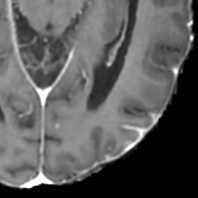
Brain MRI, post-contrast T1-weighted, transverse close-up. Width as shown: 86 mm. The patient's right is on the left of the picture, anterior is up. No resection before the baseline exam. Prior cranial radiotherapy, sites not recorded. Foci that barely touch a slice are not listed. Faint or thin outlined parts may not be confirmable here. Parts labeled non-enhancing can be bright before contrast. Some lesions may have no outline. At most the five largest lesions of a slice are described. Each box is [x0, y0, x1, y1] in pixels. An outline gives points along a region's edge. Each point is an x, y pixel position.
- A lesion, 3 mm, lies in the paramedian occipital region. It is faint on this slice. In the picture: box [54, 123, 61, 130].
- A sheet-like enhancing lesion, 29 mm from end to end in three parts, lies over the left parieto-occipital region. Position: parts at box [106, 156, 113, 160] and outline 125,125 133,126 136,128 148,128 149,131 146,132 144,134 144,136 141,139 141,141 138,144 135,145 128,152 123,154 122,153 125,149 125,147 128,143 130,142 134,142 138,137 138,134 135,131 133,130 129,130 125,128 and box [152, 114, 157, 123].